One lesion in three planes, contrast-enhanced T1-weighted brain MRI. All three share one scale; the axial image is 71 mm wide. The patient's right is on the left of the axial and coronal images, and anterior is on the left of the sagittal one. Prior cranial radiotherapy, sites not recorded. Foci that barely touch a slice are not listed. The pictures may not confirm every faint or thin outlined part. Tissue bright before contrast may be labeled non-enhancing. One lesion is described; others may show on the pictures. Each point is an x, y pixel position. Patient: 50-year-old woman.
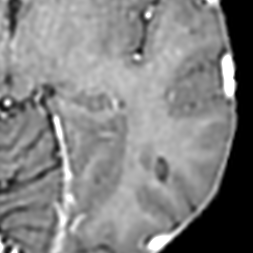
Axial: 5 mm, (154, 182).
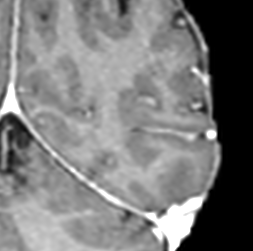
Coronal: 2 mm, faint, (159, 163).
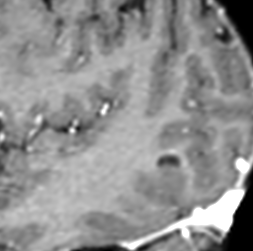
Sagittal: 2 mm, (184, 163).
There is enhancement along the surgical cavity in the left temporal lobe. It extends over 5 mm in the axial plane and 2 mm in height; volume 0.005 mL.